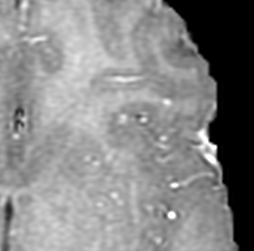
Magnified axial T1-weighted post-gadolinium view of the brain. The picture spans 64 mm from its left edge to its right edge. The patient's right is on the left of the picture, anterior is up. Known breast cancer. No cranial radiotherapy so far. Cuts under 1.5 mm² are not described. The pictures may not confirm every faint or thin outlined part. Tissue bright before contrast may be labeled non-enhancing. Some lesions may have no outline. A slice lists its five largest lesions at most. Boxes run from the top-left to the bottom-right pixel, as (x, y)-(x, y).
There is an enhancing nodule in the left frontal lobe, measuring 3 mm. In the picture: box (162, 98)-(172, 107).